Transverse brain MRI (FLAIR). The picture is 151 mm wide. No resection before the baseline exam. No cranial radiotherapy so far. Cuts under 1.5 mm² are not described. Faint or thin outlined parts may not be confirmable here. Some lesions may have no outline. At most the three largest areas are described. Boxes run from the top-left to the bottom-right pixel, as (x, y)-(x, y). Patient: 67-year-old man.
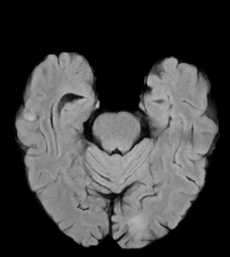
- Edema of 10 × 8 mm surrounds an 8 × 7 mm lesion in the left occipital lobe. Extent of the bright signal: box (130, 215)-(143, 228).